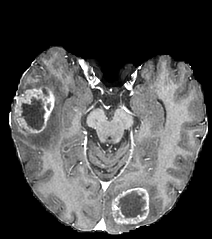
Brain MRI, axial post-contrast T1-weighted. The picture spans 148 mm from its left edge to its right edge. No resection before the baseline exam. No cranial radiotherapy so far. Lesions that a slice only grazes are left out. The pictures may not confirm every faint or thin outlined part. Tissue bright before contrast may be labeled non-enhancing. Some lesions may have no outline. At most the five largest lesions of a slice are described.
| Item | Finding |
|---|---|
| Lesions on this slice | 2 |
| Lesion 1 | centrally non-enhancing metastasis in the right temporal lobe, 35 × 29 mm, partly non-enhancing |
| Lesion 2 | centrally non-enhancing metastasis in the left parieto-occipital region, 32 × 27 mm, rim-enhancing |